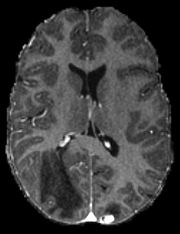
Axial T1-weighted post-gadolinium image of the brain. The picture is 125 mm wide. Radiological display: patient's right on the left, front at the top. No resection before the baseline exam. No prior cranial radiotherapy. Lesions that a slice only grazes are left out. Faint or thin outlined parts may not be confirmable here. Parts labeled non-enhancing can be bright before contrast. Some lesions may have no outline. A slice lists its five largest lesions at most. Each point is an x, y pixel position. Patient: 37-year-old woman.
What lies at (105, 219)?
An enhancing nodule, 12 × 8 mm, lies in the left occipital lobe.
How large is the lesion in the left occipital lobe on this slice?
About 12 × 8 mm.